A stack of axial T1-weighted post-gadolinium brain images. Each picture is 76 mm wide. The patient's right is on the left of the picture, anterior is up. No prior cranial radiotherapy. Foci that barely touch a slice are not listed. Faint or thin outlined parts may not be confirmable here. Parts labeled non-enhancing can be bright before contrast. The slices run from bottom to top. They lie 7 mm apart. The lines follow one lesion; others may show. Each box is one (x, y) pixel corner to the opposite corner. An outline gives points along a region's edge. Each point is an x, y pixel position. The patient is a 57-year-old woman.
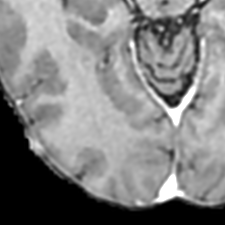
Slice 1: the lesion has no outline here.
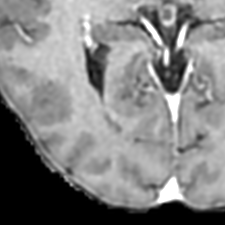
Slice 2: 28 mm from end to end in two parts, faint, parts at box (53, 162) to (65, 172) and outline 81,184 85,184 87,186 90,186 92,188 93,188 94,191 93,192 89,192 87,190 85,186 81,186.
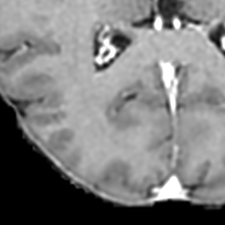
Slice 3: 39 mm from end to end in two parts, faint, parts at outline 25,124 35,135 35,137 42,144 45,145 46,148 53,155 55,155 56,158 59,161 61,161 69,171 74,172 77,176 80,176 88,184 90,184 95,191 92,191 88,187 78,182 75,182 72,178 69,177 57,166 54,162 51,161 49,157 33,141 29,139 24,131 23,125 and box (98, 192) to (112, 199).
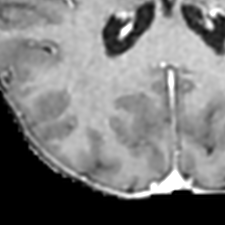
Slice 4: 26 mm from end to end in three parts, faint, parts at outline 42,149 45,149 51,155 55,155 58,158 58,159 65,165 68,165 70,166 71,169 73,171 76,172 78,174 78,176 71,176 66,172 63,171 58,166 55,165 52,162 51,162 43,153 and box (79, 176) to (88, 182) and box (89, 182) to (107, 193).
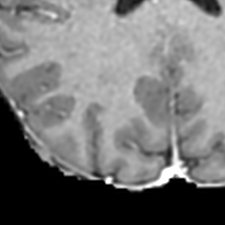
Slice 5: 50 mm from end to end in four parts, faint, largest parts at outline 25,124 28,124 29,128 35,133 35,135 49,147 51,153 49,161 43,161 39,157 38,150 41,147 24,129 and outline 56,157 59,157 69,165 75,165 81,171 87,172 94,176 94,178 92,180 89,180 85,176 81,176 79,172 73,172 67,165 64,165 56,161 and box (114, 184) to (131, 190).
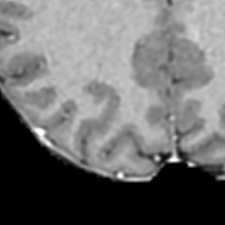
Slice 6: 32 mm from end to end in two parts, faint, parts at outline 45,139 47,139 52,144 55,145 58,149 62,151 65,151 70,155 73,156 74,157 74,161 70,161 65,156 63,155 60,155 56,151 52,151 44,143 44,140 and box (124, 178) to (130, 182).
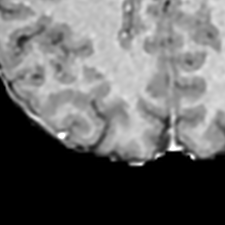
Slice 7: the lesion has no outline here.
The images show a thin, surface-based enhancing metastasis over the right parieto-occipital region. It extends over 50 mm in the axial plane and 41 mm in height; volume 1.3 mL.